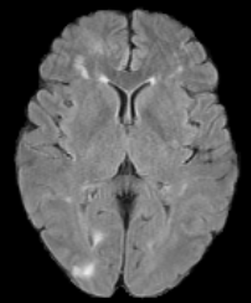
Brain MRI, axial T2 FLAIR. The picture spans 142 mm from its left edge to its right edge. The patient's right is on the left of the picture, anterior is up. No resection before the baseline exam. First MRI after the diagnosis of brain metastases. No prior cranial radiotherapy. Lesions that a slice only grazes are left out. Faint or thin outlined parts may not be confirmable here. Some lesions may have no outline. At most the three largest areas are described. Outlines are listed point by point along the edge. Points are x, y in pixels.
A lesion of 8 × 7 mm in the right parieto-occipital region has surrounding bright signal, in keeping with edema, over 15 × 9 mm. Extent of the bright signal: outline 87,262 93,262 96,266 96,272 93,274 92,278 84,279 72,277 72,274 78,274 83,268 82,265.